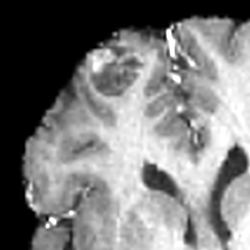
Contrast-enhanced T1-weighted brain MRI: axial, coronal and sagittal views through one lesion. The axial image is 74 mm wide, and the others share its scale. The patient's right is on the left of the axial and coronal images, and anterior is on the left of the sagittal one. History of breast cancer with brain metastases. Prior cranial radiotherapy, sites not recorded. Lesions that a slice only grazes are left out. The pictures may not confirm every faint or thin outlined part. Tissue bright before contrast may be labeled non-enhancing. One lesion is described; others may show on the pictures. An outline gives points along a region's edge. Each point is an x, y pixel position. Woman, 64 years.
Axial: 21 × 16 mm, outline 121,39 150,56 148,76 132,94 97,101 89,88 89,59.
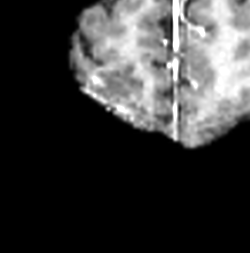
Coronal: 19 × 16 mm, outline 112,60 141,62 150,80 147,98 125,109 101,101 88,75.
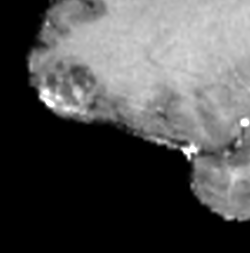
Sagittal: 18 × 15 mm, outline 61,60 86,60 96,68 96,88 82,96 80,108 50,108 40,91 39,78.
{"lesion": "centrally non-enhancing metastasis in the right frontal lobe", "size": "21 × 16 mm axial, 14 mm high, 2.1 mL", "non-enhancing core": "48%"}